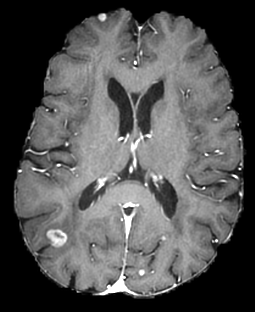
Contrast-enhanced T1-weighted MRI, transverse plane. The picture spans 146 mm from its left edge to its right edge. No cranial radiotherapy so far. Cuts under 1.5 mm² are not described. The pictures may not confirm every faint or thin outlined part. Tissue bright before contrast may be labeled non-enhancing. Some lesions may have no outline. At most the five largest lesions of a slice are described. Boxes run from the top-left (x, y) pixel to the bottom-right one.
Findings: Five lesions are outlined on this slice. A metastatic lesion in the right temporoparietal region measures 13 × 12 mm. It has a non-enhancing center. Position: box (46, 228) to (68, 248). There is a lesion in the right occipital lobe, measuring 2 mm. Its enhancement is faint at this level. In the picture: box (85, 287) to (88, 289). An enhancing nodule, 6 × 6 mm, lies in the right frontal lobe. Location in the picture: box (97, 13) to (106, 22). There is an enhancing lesion in the left occipital lobe, measuring 5 × 4 mm. Location in the picture: box (138, 268) to (145, 277). A metastasis in the left parieto-occipital region measures 3 mm. In the picture: box (161, 236) to (166, 240).
Impression: Multiple brain metastases.